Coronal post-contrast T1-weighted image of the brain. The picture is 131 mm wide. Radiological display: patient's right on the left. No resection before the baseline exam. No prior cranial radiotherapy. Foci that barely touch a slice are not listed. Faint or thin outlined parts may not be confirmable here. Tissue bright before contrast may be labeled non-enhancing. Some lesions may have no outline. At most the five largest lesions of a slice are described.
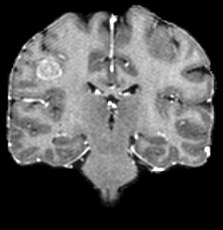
There is an enhancing mass in the right frontoparietal region, measuring 16 × 15 mm. A rim of enhancement surrounds a non-enhancing core.